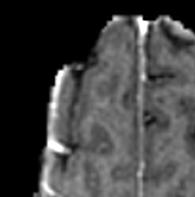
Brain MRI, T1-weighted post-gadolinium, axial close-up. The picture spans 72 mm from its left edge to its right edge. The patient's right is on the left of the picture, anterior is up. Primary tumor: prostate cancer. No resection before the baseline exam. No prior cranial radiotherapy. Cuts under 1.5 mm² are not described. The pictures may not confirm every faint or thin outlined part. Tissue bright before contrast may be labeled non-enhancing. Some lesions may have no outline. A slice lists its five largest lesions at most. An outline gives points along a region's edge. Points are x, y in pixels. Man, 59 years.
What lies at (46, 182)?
A sheet-like enhancing lesion over the right frontoparietal region measures 9 × 5 mm in the part shown.
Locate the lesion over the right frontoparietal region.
Outline 42,177 51,178 53,180 53,186 49,190 43,191 42,196 34,196 35,192 41,190 40,181.